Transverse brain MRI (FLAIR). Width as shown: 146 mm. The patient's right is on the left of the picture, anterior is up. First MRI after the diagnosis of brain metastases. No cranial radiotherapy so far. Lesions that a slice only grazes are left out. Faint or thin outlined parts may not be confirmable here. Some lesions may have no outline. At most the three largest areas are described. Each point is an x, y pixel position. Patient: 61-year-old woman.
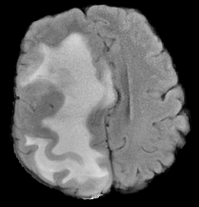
- The surgical cavity in the right frontal lobe is bordered by 118 × 82 mm of bright signal, edema or treatment change. Extent of the bright signal: (86, 85).